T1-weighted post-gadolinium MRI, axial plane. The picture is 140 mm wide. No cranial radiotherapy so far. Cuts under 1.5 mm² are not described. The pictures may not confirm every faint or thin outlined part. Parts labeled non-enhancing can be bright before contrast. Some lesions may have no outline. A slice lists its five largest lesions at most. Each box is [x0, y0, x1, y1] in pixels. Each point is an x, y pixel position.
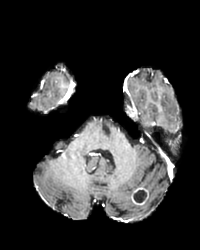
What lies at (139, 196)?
There is a centrally non-enhancing metastasis in the left cerebellar hemisphere, measuring 15 × 13 mm. It enhances as a rim around a non-enhancing center.
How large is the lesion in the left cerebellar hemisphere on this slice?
About 15 × 13 mm.